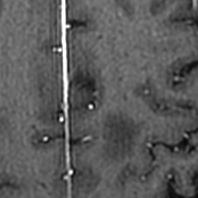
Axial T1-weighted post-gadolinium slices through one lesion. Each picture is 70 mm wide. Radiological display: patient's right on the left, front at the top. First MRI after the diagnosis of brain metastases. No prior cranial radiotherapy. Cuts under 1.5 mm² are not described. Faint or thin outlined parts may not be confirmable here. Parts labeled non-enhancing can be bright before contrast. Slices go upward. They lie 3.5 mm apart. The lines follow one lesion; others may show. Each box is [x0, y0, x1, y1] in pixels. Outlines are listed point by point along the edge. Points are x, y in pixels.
Slice 1: the lesion has no outline here.
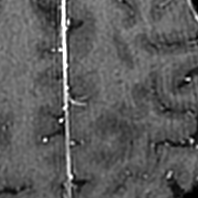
Slice 2: 5 mm, faint, box [103, 136, 115, 147].
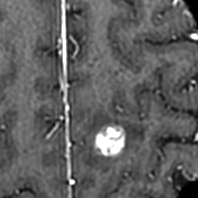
Slice 3: 13 × 12 mm, outline 104,125 117,125 125,130 125,145 115,157 98,155 93,143.
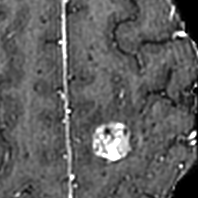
Slice 4: 15 × 15 mm, outline 112,121 125,123 131,130 131,151 126,158 108,163 94,154 91,136 98,125.
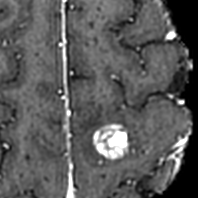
Slice 5: 14 × 14 mm, outline 108,123 121,123 127,129 129,151 121,159 98,155 91,144 94,130.
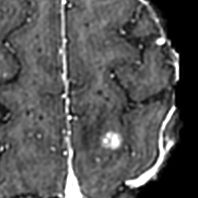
Slice 6: 8 × 7 mm, outline 108,131 118,131 123,136 123,145 115,151 104,149 100,144 101,136.
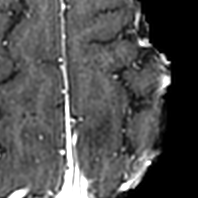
Slice 7: the lesion has no outline here.
Findings: The images show an enhancing metastasis in the left frontoparietal region. It measures 15 × 15 mm in the axial plane and 16 mm in total height, with a volume of 1.6 mL. The non-enhancing core makes up 5% of its volume.